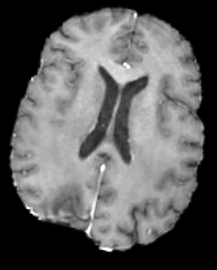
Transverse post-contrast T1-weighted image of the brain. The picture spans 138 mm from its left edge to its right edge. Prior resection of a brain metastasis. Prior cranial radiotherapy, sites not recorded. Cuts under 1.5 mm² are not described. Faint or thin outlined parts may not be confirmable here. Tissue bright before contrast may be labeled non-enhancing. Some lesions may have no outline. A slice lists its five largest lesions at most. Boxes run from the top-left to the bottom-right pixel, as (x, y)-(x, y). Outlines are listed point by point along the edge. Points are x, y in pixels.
A resection cavity of 22 × 13 mm lies in the right parieto-occipital region. Position: outline (70, 209) (77, 209) (77, 215) (84, 220) (86, 220) (85, 231) (81, 229) (75, 229) (69, 226) (52, 223) (53, 220) (59, 220) (66, 223) (70, 219) (69, 218) (67, 218) (72, 218) (75, 216) (70, 212). In the right parieto-occipital region there is enhancement along the surgical cavity, 22 × 11 mm in two parts. It is faint on this slice. In the picture: parts at box (53, 207)-(75, 224) and box (77, 210)-(88, 220).